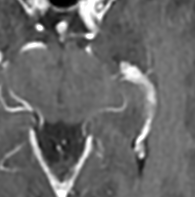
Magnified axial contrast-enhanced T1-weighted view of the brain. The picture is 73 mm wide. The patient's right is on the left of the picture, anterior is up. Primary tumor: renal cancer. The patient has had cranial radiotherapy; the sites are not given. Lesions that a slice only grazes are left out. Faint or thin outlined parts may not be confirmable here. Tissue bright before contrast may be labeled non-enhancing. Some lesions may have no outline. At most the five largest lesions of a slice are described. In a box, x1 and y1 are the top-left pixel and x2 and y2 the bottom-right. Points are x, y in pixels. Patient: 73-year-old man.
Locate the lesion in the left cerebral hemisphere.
Box x1=118 y1=61 x2=143 y2=84.
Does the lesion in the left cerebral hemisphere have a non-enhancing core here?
No non-enhancing core is outlined in it.
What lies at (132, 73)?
An enhancing nodule, 11 × 7 mm, lies in the left cerebral hemisphere.